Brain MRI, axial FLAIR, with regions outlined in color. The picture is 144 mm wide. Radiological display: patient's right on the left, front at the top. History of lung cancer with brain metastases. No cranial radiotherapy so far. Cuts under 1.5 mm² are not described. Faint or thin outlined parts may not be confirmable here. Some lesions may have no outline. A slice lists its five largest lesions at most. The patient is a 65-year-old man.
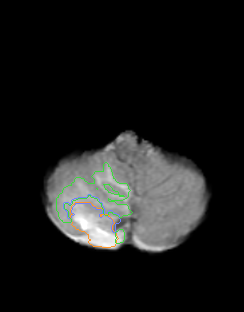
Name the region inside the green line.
Edema, covering 6.4 cm² of this slice.
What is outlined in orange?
Postoperative cavity in the right cerebellar hemisphere, 34 × 19 mm.
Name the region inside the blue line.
In the right cerebellar hemisphere there is outlined tumor tissue, 35 × 19 mm in two parts.